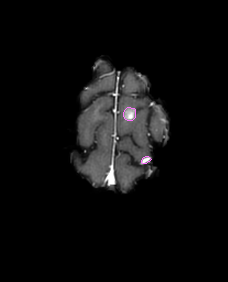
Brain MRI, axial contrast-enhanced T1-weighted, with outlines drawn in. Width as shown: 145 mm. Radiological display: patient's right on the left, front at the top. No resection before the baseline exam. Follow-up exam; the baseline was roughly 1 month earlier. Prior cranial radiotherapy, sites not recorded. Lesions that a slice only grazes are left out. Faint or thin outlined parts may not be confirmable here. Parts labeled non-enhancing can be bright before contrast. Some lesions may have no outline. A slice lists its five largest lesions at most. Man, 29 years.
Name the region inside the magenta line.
In the left frontal lobe there is an enhancing lesion, 9 × 8 mm. There is an enhancing metastasis in the left frontal lobe, measuring 6 × 4 mm.